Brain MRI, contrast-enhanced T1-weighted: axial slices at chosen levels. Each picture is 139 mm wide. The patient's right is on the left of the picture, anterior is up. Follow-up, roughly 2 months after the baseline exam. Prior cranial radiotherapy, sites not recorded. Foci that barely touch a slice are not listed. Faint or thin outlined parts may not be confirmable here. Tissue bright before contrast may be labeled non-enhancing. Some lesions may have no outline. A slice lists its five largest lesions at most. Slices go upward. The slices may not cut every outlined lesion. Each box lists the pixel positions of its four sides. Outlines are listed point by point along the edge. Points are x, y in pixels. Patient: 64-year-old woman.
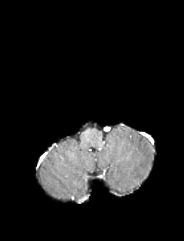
Slice 1: No lesion marked on this slice.
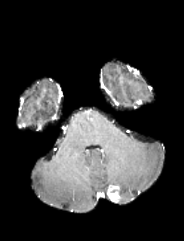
Slice 2: Enhancing lesion in the left cerebellar hemisphere, 14 × 12 mm, box left=106, top=185, right=121, bottom=202; surgical cavity in the left temporal lobe, 6 × 4 mm; box left=148, top=96, right=154, bottom=103.
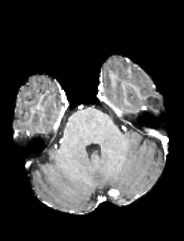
Slice 3: Enhancing lesion in the left cerebellar hemisphere, 10 × 9 mm, box left=108, top=189, right=120, bottom=199; surgical cavity in the left temporal lobe, 14 × 8 mm; box left=147, top=96, right=163, bottom=110.
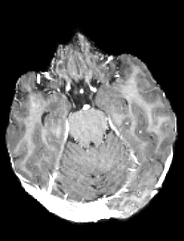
Slice 4: Enhancing tissue at the cavity margin near the tentorium on the right, 4 mm, box left=61, top=181, right=64, bottom=185; surgical cavity near the tentorium on the right, 5 × 4 mm; box left=56, top=180, right=62, bottom=186.
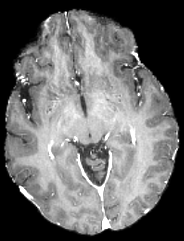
Slice 5: Enhancing metastasis in the right frontal lobe, 12 × 6 mm, box left=44, top=17, right=50, bottom=33.
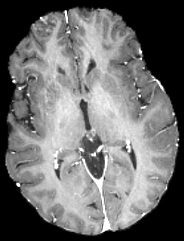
Slice 6: Ring-enhancing lesion in the right frontal lobe, 21 × 16 mm, box left=34, top=17, right=59, bottom=40.
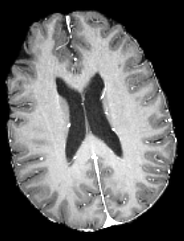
Slice 7: No metastasis recorded here.
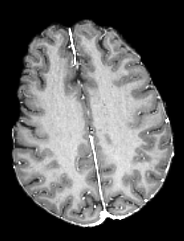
Slice 8: No metastasis is outlined at this level.
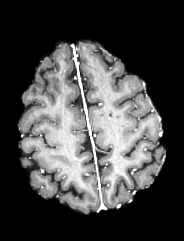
Slice 9: No metastasis recorded here.
- The exam shows two outlined metastases, 2.8 mL in all.
- The largest by volume, 21 × 16 mm, is in the right frontal lobe.
- Supratentorial: one; infratentorial: one.
- Surgical cavity in the left temporal lobe, 14 × 9 mm, with no outlined tumor touching it.
- Surgical cavity near the tentorium on the right, 6 × 3 mm, with 0.02 mL of enhancing tissue at its margin.